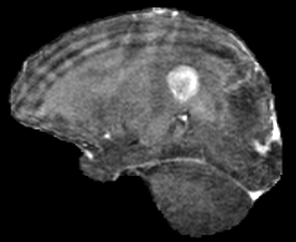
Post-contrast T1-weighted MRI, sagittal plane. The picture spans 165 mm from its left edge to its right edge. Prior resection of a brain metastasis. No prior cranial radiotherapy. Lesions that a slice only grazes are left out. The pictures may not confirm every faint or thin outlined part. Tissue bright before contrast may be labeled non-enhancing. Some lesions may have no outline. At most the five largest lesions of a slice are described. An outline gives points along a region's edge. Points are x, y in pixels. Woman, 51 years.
- Postoperative cavity in the right parieto-occipital region, 15 × 13 mm. Position: outline (270, 134) (275, 136) (273, 138) (273, 141) (276, 143) (274, 147) (275, 151) (273, 151) (270, 155) (266, 153) (261, 154) (260, 152) (256, 152) (254, 147) (252, 146) (254, 142) (251, 140) (253, 138) (254, 140) (255, 136) (263, 136) (263, 141) (265, 142) (266, 137).
- A metastasis in the right frontoparietal region measures 27 × 20 mm. It has a part labeled non-enhancing. Location in the picture: outline (184, 56) (188, 57) (187, 60) (190, 63) (200, 69) (199, 75) (202, 85) (201, 94) (192, 96) (189, 104) (181, 104) (172, 96) (166, 81) (167, 73) (178, 63) (178, 59).